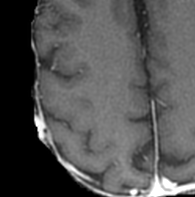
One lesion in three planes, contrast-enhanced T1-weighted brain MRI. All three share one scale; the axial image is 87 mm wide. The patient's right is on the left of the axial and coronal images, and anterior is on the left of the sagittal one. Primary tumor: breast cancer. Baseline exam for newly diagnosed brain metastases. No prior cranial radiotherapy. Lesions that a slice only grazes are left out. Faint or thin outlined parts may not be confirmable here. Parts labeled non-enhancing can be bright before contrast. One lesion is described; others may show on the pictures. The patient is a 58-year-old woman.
Axial: 20 mm long and up to 5 mm thick.
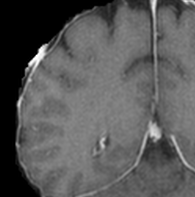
Coronal: 16 mm long and up to 4 mm thick.
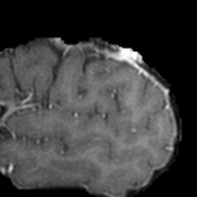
Sagittal: 17 × 8 mm.
Findings: There is a plaque-like enhancing deposit over the right parietal region. It extends over 20 mm in the axial plane and 13 mm in height; volume 0.50 mL.